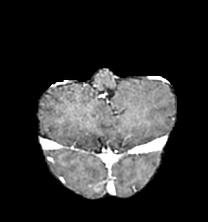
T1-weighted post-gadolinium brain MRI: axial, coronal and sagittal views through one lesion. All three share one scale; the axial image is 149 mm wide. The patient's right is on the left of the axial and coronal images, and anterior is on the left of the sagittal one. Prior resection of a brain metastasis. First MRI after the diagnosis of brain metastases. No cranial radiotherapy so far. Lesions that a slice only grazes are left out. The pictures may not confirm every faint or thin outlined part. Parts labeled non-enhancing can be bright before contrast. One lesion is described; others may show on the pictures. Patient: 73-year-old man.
Axial: 12 × 7 mm.
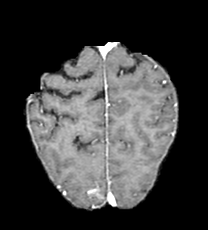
Coronal: 9 × 6 mm.
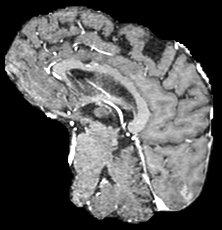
Sagittal: 10 × 7 mm.
- There is an enhancing lesion in the right occipital region.
- Overall size: 12 × 7 mm axially, 9 mm craniocaudally; volume 0.24 mL.